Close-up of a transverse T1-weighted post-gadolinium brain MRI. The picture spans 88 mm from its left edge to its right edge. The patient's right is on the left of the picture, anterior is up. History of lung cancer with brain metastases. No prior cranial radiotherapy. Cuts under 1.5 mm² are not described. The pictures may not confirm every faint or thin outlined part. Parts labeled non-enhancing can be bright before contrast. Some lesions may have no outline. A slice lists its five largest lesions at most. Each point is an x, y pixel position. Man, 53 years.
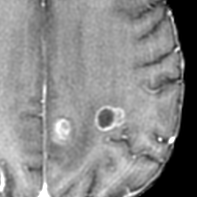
An enhancing lesion in the right parietal lobe measures 10 × 2 mm in the part shown. Position: (2, 176). There is a metastatic lesion in the left parietal lobe, measuring 12 × 9 mm. Location in the picture: (62, 128). There is an enhancing metastasis in the left frontoparietal region, measuring 15 × 12 mm. A rim of enhancement surrounds a non-enhancing core. Location in the picture: (107, 117).